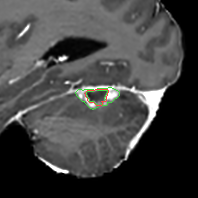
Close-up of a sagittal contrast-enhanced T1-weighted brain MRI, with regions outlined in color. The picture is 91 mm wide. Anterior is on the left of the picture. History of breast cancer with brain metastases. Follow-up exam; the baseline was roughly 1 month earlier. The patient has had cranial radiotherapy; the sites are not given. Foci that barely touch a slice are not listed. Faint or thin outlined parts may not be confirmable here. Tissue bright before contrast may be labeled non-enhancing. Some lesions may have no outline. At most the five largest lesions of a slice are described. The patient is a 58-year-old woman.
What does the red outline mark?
Postoperative cavity near the tentorium on the left, 11 × 7 mm.
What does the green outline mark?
Near the tentorium on the left there is enhancement along the surgical cavity, 20 × 10 mm in two parts.